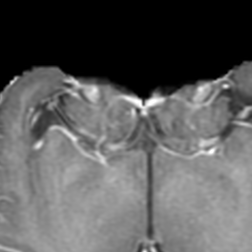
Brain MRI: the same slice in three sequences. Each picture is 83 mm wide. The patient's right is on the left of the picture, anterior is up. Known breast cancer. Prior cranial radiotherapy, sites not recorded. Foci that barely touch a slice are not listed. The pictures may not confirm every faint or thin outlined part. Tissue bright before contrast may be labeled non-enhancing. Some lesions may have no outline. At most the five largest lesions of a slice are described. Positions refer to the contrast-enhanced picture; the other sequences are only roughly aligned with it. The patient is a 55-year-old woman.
Post-contrast T1-weighted image.
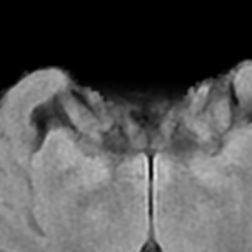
FLAIR image.
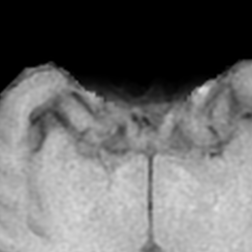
Unenhanced T1-weighted image.
There is a thin, surface-based enhancing metastasis over the paramedian frontal region, measuring 16 mm long and up to 3 mm thick.